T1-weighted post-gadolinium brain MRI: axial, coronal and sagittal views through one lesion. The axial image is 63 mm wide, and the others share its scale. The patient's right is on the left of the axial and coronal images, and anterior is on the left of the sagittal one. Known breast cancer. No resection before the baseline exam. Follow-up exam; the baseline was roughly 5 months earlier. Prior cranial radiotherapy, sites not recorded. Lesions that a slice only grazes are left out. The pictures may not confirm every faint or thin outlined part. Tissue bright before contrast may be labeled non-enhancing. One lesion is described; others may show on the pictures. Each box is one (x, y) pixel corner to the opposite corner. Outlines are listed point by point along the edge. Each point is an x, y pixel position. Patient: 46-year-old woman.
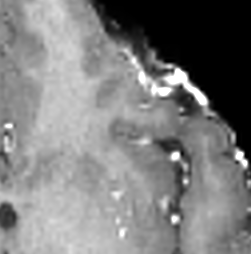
Axial: 5 × 3 mm, outline 145,135 152,136 151,144 141,146 133,143 135,138.
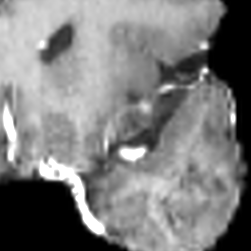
Coronal: 5 mm, box (135, 102) to (153, 114).
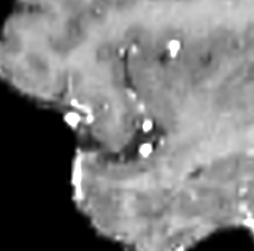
Sagittal: 4 mm, box (135, 102) to (147, 114).
The images show an enhancing metastasis in the left insular region. Overall size: 5 × 3 mm axially, 3 mm craniocaudally; volume 0.02 mL.